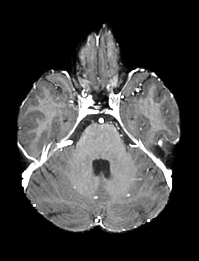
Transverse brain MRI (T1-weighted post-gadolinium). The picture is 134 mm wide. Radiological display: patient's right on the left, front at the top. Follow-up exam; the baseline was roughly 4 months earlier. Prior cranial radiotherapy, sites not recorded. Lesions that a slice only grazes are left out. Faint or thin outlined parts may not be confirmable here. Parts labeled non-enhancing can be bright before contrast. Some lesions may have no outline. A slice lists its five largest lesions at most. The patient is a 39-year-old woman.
- Two lesions are outlined on this slice.
- In the cerebellum near the midline there is an enhancing metastasis, 4 mm.
- There is an enhancing metastasis in the left cerebellar hemisphere, measuring 2 mm.